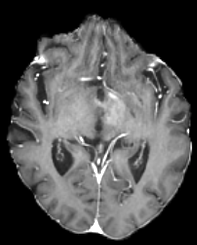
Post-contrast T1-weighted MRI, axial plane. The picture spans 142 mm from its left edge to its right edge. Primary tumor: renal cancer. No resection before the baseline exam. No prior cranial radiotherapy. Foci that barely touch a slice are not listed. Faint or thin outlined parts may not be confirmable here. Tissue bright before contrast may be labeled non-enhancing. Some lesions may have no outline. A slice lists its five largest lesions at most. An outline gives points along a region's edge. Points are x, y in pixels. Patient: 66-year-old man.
In the left cerebral hemisphere there is an enhancing metastasis, 8 × 5 mm. Position: outline (108, 92) (113, 92) (114, 94) (117, 96) (117, 98) (115, 100) (112, 100) (112, 99) (108, 95).